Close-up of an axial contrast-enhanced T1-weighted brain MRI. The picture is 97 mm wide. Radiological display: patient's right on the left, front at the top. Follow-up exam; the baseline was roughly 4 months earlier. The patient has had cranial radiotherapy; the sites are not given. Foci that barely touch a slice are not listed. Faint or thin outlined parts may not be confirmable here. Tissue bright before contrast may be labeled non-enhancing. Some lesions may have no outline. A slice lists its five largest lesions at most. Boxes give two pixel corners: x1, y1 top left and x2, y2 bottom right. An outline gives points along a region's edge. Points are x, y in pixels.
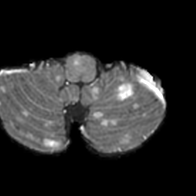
There is an enhancing metastasis in the right cerebellar hemisphere, measuring 8 × 4 mm. In the picture: outline 45,139 55,140 59,143 59,146 55,147 46,146 44,145. An enhancing metastasis in the brainstem measures 4 mm. Position: box x1=73 y1=59 x2=79 y2=65. There is an enhancing metastasis in the left medial cerebellum, measuring 4 mm. Location in the picture: box x1=92 y1=88 x2=99 y2=93. In the left medial cerebellum there is an enhancing lesion, 4 mm. Location in the picture: box x1=93 y1=112 x2=102 y2=118. A metastasis in the left cerebellar hemisphere measures 10 × 8 mm. In the picture: outline 124,82 132,85 135,94 119,102 116,89.